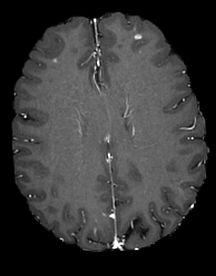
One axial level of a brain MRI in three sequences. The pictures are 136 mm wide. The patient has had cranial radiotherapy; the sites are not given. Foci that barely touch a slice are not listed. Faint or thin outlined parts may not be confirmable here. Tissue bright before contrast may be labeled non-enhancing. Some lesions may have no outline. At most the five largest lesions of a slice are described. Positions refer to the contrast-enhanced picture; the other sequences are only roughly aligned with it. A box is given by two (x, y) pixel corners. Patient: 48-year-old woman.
T1-weighted post-gadolinium image.
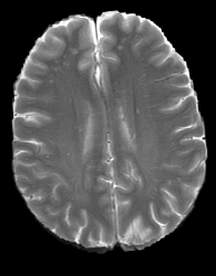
T2-weighted image.
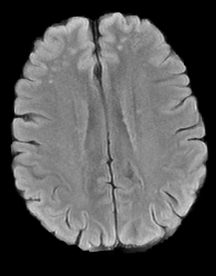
T2 FLAIR image.
There is an enhancing metastasis in the right frontal lobe, measuring 4 mm. Location in the picture: box (52, 58)-(58, 63). A faint lesion, 5 × 3 mm, lies in the right parieto-occipital region. Position: box (93, 227)-(97, 235). An enhancing nodule in the paramedian parietal region measures 3 mm. In the picture: box (110, 214)-(114, 218). In the left frontal lobe there is an enhancing nodule, 6 × 4 mm. In the picture: box (134, 33)-(143, 40). A faint lesion in the left frontal lobe measures 3 mm. No surrounding edema is seen on this slice. In the picture: box (138, 51)-(142, 55).